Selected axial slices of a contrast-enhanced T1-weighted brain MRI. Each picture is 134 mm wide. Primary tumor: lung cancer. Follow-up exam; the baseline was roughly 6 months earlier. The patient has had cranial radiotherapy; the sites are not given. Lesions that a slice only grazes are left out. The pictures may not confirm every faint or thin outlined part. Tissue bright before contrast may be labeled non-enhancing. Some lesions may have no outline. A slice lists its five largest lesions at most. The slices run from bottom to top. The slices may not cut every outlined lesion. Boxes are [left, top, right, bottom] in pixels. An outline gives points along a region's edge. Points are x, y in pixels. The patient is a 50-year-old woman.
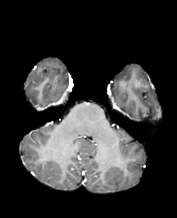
Slice 1: No lesion marked on this slice.
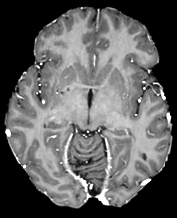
Slice 2: Surgical cavity in the left temporal lobe, 6 × 4 mm; outline 143,153 147,154 147,161 144,161 142,158.
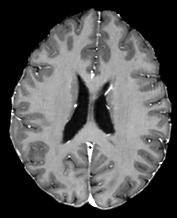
Slice 3: No metastasis recorded here.
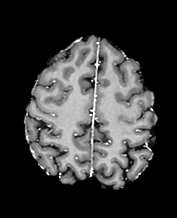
Slice 4: No metastasis is outlined at this level.
Findings: The exam has no outlined metastasis. Surgical cavity in the left temporal lobe, 7 × 4 mm, with no outlined tumor touching it.